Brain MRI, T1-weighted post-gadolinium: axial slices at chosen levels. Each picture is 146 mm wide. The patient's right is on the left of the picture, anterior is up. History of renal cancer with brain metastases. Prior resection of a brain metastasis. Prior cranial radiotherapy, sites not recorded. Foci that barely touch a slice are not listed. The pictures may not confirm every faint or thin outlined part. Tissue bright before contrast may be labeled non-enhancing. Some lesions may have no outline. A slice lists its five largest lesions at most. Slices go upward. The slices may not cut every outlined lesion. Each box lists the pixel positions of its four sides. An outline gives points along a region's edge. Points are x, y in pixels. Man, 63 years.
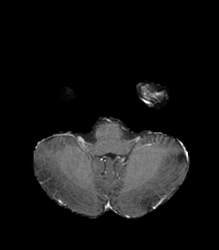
Slice 1: No lesion marked on this slice.
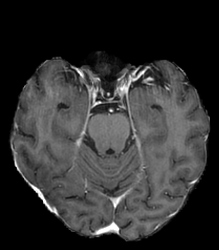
Slice 2: No metastasis is outlined at this level.
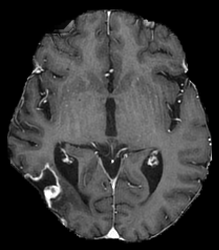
Slice 3: Enhancing tissue at the cavity margin in the right cerebral hemisphere, 30 mm long and up to 9 mm thick; surgical cavity in the right cerebral hemisphere, 20 × 16 mm.
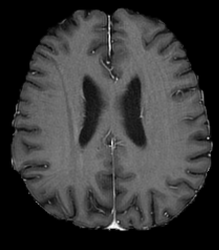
Slice 4: No lesion marked on this slice.
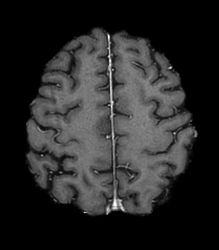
Slice 5: No metastasis recorded here.
Findings: Surgical cavity in the right cerebral hemisphere, 22 × 17 mm, with 3.5 mL of enhancing tissue at its margin.